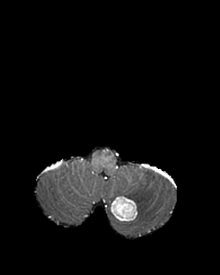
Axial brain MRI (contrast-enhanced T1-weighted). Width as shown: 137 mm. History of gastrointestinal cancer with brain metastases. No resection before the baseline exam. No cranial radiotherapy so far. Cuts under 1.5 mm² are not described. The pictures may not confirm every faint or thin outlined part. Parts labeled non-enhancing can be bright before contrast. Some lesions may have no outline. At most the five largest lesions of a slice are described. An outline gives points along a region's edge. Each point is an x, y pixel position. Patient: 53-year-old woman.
A metastasis, 19 × 16 mm, lies in the left cerebellar hemisphere. Location in the picture: outline (118, 196) (125, 196) (136, 202) (139, 214) (135, 221) (120, 221) (112, 215) (110, 204).